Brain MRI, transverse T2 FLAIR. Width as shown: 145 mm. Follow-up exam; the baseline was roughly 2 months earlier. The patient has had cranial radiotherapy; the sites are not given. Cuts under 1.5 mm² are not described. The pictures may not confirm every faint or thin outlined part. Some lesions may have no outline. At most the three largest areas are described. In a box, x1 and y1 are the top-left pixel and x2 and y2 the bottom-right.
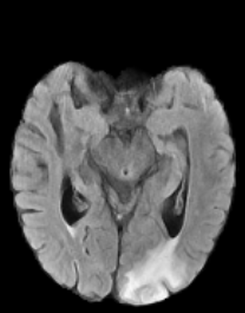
Bright signal of 49 × 31 mm, edema or treatment change, lies around a 15 × 11 mm lesion in the left parieto-occipital region. Extent of the bright signal: box x1=119 y1=237 x2=185 y2=305. An area of bright signal 6 × 5 mm across, edema or treatment change, touches no outlined lesion on this slice. Extent of the bright signal: box x1=75 y1=74 x2=84 y2=84.